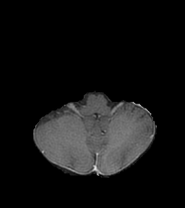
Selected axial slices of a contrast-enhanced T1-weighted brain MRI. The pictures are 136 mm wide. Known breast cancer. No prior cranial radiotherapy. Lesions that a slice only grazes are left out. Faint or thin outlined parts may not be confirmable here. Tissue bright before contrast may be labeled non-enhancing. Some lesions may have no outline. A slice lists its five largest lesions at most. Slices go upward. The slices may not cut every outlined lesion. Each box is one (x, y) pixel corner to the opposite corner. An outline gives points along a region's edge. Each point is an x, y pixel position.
Slice 1: No metastasis recorded here.
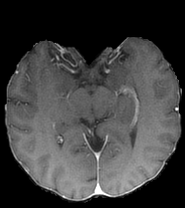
Slice 2: No lesion marked on this slice.
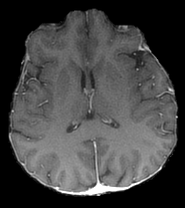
Slice 3: No metastasis recorded here.
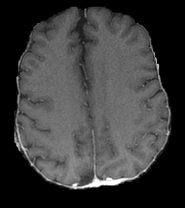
Slice 4: Plaque-like enhancing deposit over the right parietal region, 11 mm long and up to 3 mm thick, (15, 141).
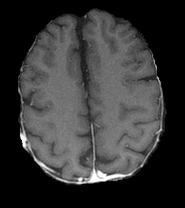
Slice 5: Sheet-like enhancing lesion over the right parietal region, 20 mm long and up to 6 mm thick, (26, 143).
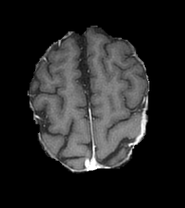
Slice 6: Plaque-like enhancing deposit over the left frontoparietal region, 34 mm long and up to 4 mm thick, (143, 122).
- Number of metastases: two; total tumor volume 1.8 mL.
- The largest by volume, 34 × 8 mm, is over the left frontoparietal region.